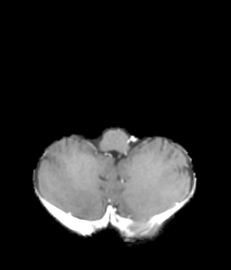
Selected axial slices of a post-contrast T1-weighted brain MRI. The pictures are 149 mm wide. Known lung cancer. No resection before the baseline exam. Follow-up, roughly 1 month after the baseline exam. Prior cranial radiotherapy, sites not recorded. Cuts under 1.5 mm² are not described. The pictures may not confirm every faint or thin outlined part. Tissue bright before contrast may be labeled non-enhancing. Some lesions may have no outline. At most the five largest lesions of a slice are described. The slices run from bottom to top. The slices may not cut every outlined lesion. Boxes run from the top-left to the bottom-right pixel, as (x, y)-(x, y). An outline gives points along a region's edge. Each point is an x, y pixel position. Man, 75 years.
Slice 1: No metastasis recorded here.
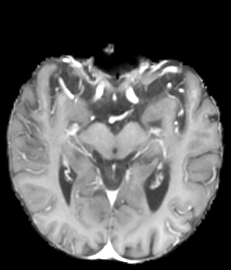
Slice 2: No metastasis is outlined at this level.
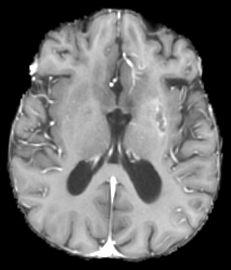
Slice 3: Lesion in the left deep gray matter, 24 × 9 mm.
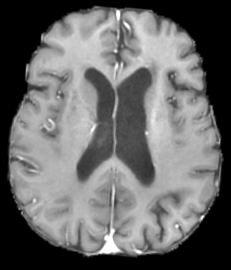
Slice 4: Metastasis in the left subinsular region, 3 mm, (155, 120); metastatic lesion in the left subinsular region, 4 mm, (156, 111); metastasis in the left deep gray matter, 2 mm, (162, 114).
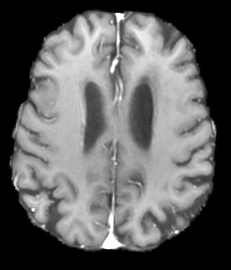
Slice 5: No metastasis is outlined at this level.
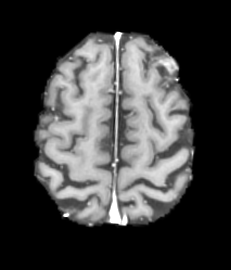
Slice 6: Sheet-like enhancing lesion over the left frontal region, 12 mm long and up to 3 mm thick.
- Four metastases are outlined on this exam, with a total volume of 1.2 mL.
- The largest by volume, 24 × 9 mm, is in the left deep gray matter.